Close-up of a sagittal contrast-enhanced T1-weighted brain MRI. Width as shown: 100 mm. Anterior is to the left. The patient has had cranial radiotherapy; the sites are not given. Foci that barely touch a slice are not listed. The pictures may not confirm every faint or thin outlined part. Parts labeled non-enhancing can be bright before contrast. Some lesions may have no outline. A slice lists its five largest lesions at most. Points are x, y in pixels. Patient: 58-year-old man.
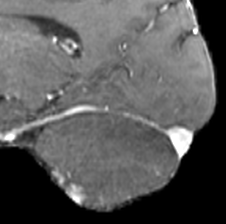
{"lesion 1": "enhancing nodule in the right cerebellar hemisphere, 11 × 9 mm; (76, 193)", "lesion 2": "faint lesion in the right cerebellar hemisphere, 4 mm; (156, 172)"}